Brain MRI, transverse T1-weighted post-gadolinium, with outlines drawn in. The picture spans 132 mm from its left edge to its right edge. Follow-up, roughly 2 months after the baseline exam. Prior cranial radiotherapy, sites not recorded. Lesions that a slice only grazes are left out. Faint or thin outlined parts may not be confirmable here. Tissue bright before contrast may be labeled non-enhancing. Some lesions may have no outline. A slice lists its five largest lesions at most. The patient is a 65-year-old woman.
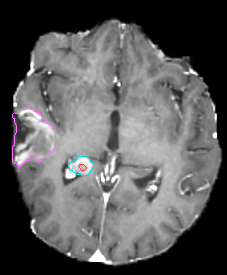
Cyan: tumor; red: non-enhancing core; magenta: surgical cavity.
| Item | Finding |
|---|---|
| Cavity | in the right temporoparietal region, 34 × 27 mm |
| Lesion 1 | metastatic lesion in the right cerebral hemisphere, 14 × 11 mm, small non-enhancing parts |